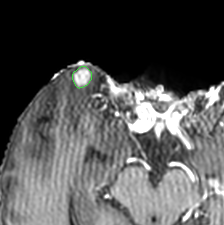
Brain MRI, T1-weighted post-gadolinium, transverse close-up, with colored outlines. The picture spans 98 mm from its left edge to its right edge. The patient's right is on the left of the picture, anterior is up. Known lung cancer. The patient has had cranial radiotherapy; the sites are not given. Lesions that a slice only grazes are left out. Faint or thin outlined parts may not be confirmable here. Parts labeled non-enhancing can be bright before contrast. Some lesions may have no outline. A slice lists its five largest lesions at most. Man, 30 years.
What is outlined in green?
In the right temporal lobe there is an enhancing lesion, 10 × 8 mm.